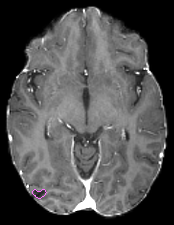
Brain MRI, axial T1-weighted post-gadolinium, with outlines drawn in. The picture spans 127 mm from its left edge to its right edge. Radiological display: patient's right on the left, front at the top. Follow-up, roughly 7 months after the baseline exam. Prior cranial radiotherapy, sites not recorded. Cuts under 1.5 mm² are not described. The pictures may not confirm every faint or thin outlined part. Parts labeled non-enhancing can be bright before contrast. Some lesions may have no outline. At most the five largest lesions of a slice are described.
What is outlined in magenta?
A resection cavity of 10 × 6 mm lies in the right occipital lobe.